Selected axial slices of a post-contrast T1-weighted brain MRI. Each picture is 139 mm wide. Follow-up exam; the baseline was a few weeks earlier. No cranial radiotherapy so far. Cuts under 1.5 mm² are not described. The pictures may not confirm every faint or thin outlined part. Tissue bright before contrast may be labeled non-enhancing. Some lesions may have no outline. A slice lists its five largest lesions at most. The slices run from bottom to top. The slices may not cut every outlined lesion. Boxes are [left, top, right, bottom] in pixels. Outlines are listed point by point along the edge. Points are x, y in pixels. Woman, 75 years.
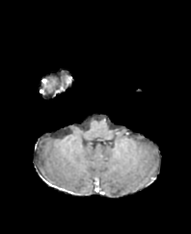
Slice 1: No metastasis is outlined at this level.
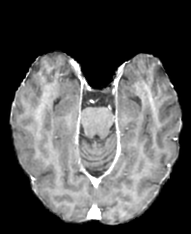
Slice 2: No metastasis is outlined at this level.
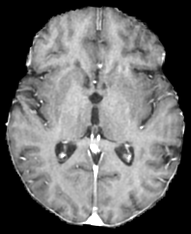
Slice 3: No metastasis recorded here.
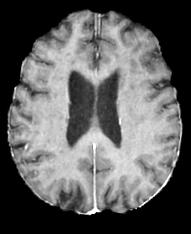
Slice 4: No lesion marked on this slice.
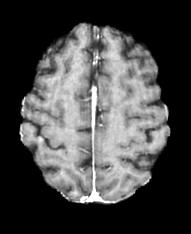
Slice 5: Metastasis in the right frontoparietal region, 5 × 4 mm.
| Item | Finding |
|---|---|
| Metastasis | single, 5 × 4 mm in the right frontoparietal region, 0.05 mL |